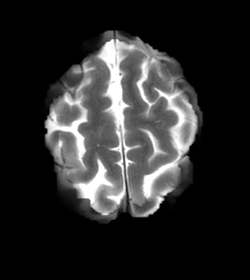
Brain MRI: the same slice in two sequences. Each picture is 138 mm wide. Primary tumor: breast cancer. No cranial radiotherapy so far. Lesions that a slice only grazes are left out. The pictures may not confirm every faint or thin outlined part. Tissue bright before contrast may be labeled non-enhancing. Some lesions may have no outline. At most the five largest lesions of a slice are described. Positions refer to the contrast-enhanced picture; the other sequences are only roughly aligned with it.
T2-weighted image.
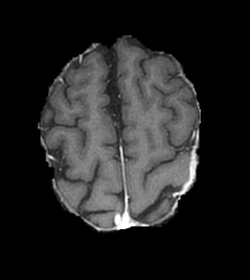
Contrast-enhanced T1-weighted image.
A thin, surface-based enhancing metastasis over the left frontoparietal region measures 34 mm long and up to 5 mm thick.